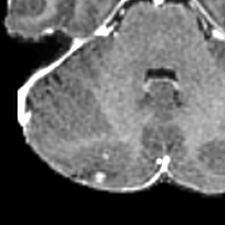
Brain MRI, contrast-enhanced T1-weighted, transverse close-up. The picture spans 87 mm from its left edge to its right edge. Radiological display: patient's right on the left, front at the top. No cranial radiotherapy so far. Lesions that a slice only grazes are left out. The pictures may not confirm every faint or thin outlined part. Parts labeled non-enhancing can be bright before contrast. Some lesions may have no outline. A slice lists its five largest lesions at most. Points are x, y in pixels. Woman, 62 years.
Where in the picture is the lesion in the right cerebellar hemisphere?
(99, 175).
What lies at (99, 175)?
A metastasis in the right cerebellar hemisphere measures 5 mm.